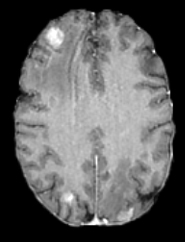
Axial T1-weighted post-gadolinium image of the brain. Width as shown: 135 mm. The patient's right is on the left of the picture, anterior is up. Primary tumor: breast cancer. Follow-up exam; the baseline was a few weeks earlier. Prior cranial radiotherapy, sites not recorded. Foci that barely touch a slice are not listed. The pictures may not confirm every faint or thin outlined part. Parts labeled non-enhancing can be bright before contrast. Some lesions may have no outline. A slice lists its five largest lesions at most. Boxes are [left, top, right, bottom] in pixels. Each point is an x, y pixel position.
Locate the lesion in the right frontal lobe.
Box [45, 27, 65, 49].
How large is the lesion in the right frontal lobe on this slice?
About 17 × 16 mm.